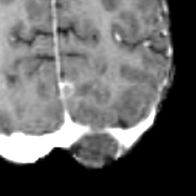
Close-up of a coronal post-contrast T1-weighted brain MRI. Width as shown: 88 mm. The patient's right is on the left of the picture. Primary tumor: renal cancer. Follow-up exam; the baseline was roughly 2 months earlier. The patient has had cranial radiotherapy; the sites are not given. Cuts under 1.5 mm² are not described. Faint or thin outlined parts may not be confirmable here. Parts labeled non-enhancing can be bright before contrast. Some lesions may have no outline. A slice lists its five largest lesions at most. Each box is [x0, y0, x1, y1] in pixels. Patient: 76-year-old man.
An enhancing metastasis near the midline measures 8 × 7 mm. A non-enhancing core lies within it. Position: box [60, 80, 76, 96].